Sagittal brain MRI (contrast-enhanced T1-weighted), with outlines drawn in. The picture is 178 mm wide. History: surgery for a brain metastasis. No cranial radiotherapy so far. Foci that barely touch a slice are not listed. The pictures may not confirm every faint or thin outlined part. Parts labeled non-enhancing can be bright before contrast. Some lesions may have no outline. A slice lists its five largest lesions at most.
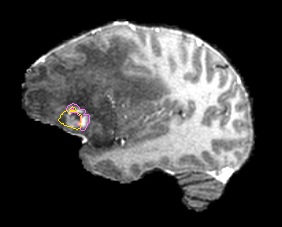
Magenta: tumor; yellow: surgical cavity.
Findings: A resection cavity of 15 × 10 mm lies in the left frontal lobe. In the left fronto-insular region there is enhancement along the surgical cavity, 18 mm long and up to 5 mm thick.